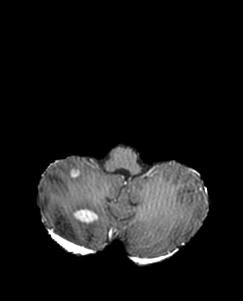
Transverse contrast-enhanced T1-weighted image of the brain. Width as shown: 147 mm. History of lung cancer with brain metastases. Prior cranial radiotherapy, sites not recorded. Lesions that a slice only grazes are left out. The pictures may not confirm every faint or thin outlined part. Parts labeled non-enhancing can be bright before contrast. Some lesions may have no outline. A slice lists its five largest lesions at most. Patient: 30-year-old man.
- Two lesions are outlined on this slice.
- There is an enhancing nodule in the right cerebellar hemisphere, measuring 7 × 7 mm.
- In the right cerebellar hemisphere there is a metastatic lesion, 16 × 9 mm.